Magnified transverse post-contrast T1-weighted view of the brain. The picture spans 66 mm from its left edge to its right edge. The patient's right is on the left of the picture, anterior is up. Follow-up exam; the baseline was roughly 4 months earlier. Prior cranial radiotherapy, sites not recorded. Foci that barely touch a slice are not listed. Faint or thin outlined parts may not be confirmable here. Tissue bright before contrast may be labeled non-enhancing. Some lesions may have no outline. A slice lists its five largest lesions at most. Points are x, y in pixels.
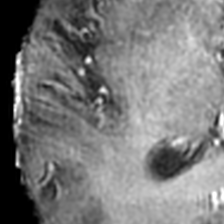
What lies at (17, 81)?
Over the right temporoparietal region there is a plaque-like enhancing deposit, 24 mm long and up to 3 mm thick.
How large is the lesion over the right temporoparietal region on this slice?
About 24 mm long and up to 3 mm thick.
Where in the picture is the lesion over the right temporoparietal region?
(17, 81).